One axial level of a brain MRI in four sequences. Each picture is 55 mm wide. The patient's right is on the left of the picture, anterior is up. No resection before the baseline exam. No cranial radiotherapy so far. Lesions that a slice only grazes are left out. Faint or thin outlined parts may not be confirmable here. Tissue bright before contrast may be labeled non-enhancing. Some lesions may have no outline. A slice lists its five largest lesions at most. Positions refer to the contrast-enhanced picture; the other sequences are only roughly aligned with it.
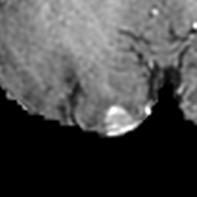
T1-weighted post-gadolinium image.
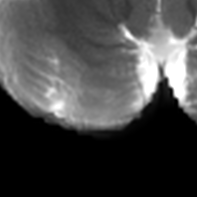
T2-weighted image.
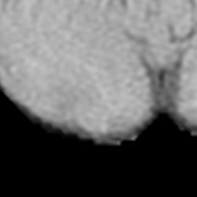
Pre-contrast T1-weighted image.
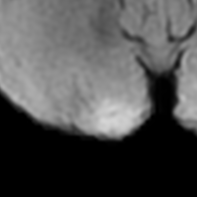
T2 FLAIR image.
Findings: There is an enhancing metastasis in the right cerebellar hemisphere, measuring 10 × 9 mm. T2/FLAIR-bright signal of 12 × 8 mm, in keeping with edema, is outlined beside it.
Impression: Metastasis in the right cerebellar hemisphere.